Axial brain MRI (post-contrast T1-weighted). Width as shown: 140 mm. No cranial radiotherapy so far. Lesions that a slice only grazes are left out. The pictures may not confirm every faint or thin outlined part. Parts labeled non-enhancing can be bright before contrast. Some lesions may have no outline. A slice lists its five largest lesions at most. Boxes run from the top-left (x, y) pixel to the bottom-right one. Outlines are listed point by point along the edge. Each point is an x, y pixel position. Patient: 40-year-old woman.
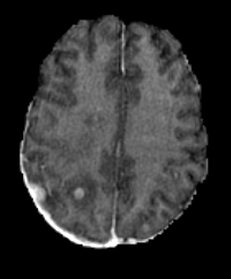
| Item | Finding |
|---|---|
| Lesion 1 | sheet-like enhancing lesion over the right cerebral hemisphere, 94 mm long and up to 9 mm thick; outline 30,106 33,106 33,114 28,123 25,167 31,183 39,183 46,190 46,199 39,204 52,216 56,223 82,239 95,242 95,247 77,245 54,230 39,214 28,193 23,181 23,174 19,171 19,144 23,141 26,113 30,109 |
| Lesion 2 | enhancing nodule in the right frontoparietal region, 8 × 7 mm; box (74, 188) to (84, 200) |
| Lesion 3 | lesion in the left parietal lobe, 5 × 5 mm, faint; box (143, 224) to (150, 231) |
| Lesion 4 | poorly enhancing lesion in the left frontoparietal region, 3 mm; box (175, 173) to (178, 178) |
| Lesion 5 | enhancing lesion in the left frontal lobe, 6 × 4 mm; box (193, 84) to (200, 92) |